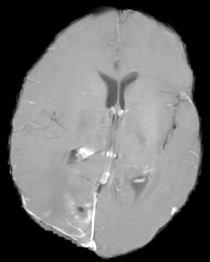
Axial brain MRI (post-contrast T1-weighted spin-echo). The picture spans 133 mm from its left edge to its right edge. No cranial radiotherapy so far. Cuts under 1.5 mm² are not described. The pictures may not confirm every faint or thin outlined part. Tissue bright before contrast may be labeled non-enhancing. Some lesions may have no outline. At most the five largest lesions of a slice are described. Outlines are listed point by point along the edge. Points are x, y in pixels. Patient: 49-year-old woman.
- Postoperative cavity near the tentorium on the right, 32 × 19 mm. Position: outline 66,197 74,202 92,207 93,235 86,244 76,242 71,237 76,223 69,209 63,204.
- In the right parieto-occipital region there is enhancement along the surgical cavity, 9 × 8 mm. It is faint on this slice. In the picture: outline 66,190 70,191 73,194 73,195 74,196 74,198 73,198 74,199 74,202 72,201 71,201 68,197 67,197 65,199 65,201 64,202 62,201 62,197.
- In the right parieto-occipital region there is enhancement along the surgical cavity, 6 × 4 mm. Its enhancement is faint at this level. Location in the picture: outline 86,201 92,201 93,204 90,207 85,207 84,203.